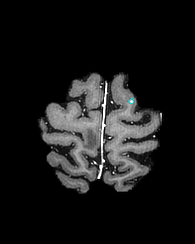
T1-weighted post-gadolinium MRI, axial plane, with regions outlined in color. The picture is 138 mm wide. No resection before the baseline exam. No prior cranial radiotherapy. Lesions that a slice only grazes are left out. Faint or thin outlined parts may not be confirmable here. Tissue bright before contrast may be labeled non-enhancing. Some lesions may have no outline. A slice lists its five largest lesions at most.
Cyan: tumor.
There is an enhancing lesion in the left frontal lobe, measuring 3 mm.